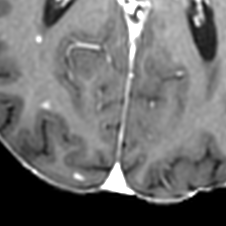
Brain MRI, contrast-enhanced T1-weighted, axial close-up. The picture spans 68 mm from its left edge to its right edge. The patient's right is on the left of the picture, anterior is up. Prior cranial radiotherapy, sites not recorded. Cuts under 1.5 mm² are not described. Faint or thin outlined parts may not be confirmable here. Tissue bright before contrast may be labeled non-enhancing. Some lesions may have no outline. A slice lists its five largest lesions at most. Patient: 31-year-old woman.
A metastasis in the right cerebral hemisphere measures 3 mm. There is an enhancing metastasis in the right parieto-occipital region, measuring 3 mm. An enhancing metastasis in the right occipital lobe measures 4 mm.